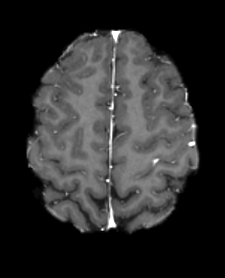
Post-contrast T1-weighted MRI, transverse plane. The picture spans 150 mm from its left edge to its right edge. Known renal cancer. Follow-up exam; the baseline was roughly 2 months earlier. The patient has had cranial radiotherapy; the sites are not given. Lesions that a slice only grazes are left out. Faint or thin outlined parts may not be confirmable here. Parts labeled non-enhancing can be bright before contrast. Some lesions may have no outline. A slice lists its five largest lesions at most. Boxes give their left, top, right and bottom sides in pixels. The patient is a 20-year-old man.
- A metastatic lesion, 7 × 4 mm, lies in the left frontoparietal region. In the picture: box left=152, top=158, right=160, bottom=166.